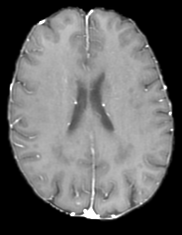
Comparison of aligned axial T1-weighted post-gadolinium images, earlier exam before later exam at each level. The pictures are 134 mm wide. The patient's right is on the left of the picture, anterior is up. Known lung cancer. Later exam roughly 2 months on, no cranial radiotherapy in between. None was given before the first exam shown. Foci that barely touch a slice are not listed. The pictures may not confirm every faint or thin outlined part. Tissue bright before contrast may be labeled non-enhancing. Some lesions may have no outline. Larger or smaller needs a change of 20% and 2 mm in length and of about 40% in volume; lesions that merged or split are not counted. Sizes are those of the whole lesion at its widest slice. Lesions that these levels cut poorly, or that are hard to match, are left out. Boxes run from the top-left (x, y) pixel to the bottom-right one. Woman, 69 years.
Level 1, earlier: lesion in the right parieto-occipital region, 4 mm, box (77, 202) to (81, 205).
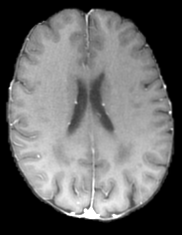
Level 1, later: the lesion in the right parieto-occipital region measures 3 mm against 4 mm before (volume 0.02 to 0.008 mL), box (77, 202) to (80, 204).
Findings: Outlined metastases on the whole exam: one earlier, one now. Their volume is 0.008 mL, previously 0.02 mL.